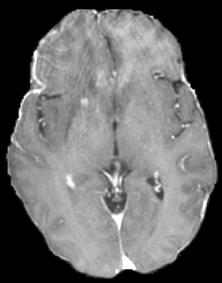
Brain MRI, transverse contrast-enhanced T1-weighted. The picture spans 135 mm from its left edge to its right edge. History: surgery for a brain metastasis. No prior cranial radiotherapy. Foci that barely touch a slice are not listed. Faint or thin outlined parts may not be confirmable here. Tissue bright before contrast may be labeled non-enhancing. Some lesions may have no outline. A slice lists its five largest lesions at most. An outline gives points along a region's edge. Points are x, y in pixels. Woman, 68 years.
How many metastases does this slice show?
Two: 7 × 6 mm in the right deep gray matter and 10 × 6 mm near the midline.
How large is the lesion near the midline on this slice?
About 10 × 6 mm.
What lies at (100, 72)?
An enhancing nodule near the midline measures 10 × 6 mm.